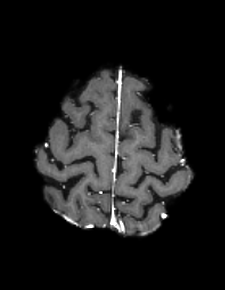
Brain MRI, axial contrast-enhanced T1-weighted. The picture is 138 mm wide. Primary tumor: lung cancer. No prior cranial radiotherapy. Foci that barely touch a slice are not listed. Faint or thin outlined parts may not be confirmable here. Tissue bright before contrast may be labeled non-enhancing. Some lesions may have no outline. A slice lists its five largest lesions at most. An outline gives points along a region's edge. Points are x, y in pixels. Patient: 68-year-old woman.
Over the right parietal region there is a thin, surface-based enhancing metastasis, 19 mm long and up to 3 mm thick. In the picture: outline (54, 208) (63, 211) (63, 212) (66, 214) (68, 214) (68, 215) (71, 217) (74, 221) (76, 221) (79, 224) (79, 226) (74, 225) (71, 222) (66, 221) (65, 219) (61, 217) (59, 214) (55, 213) (53, 209).